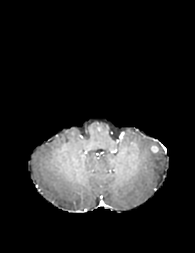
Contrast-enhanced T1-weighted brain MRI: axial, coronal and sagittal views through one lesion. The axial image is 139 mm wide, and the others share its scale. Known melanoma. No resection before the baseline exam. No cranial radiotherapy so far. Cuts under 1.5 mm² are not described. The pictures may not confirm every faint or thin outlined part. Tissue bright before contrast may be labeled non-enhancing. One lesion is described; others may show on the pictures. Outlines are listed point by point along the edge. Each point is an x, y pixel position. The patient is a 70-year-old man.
Axial: 7 × 6 mm, outline 153,145 159,146 159,152 157,154 154,154 151,151 151,146.
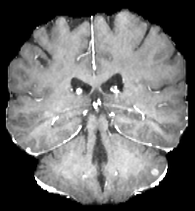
Coronal: 7 × 6 mm, outline 151,169 158,169 159,175 152,176.
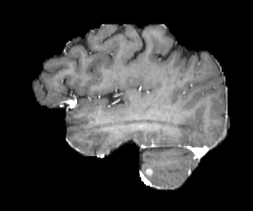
Sagittal: 7 × 6 mm, outline 146,169 153,169 154,174 151,176 147,176 145,173.
The images show an enhancing metastasis in the left cerebellar hemisphere. Overall size: 7 × 6 mm axially, 5 mm craniocaudally; volume 0.10 mL.